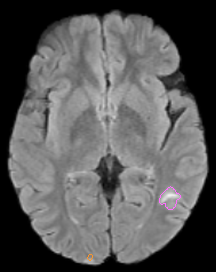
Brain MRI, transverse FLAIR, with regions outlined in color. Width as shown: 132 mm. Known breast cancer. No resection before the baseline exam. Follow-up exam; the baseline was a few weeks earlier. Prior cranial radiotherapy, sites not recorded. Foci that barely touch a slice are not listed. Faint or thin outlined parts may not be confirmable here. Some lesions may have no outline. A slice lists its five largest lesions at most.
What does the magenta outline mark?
Edema, covering 1.0 cm² of this slice.
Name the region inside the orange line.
A metastasis in the right occipital lobe measures 3 mm.